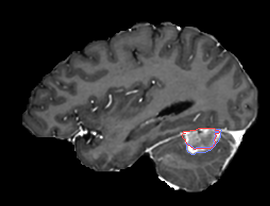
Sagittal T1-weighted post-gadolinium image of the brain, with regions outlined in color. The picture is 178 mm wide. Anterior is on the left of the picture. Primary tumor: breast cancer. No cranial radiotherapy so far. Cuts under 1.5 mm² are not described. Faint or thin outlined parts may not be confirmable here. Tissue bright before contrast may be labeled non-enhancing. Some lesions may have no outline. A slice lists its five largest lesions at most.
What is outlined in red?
A resection cavity of 24 × 13 mm lies near the tentorium on the left.
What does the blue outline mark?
There is enhancement along the surgical cavity in the left cerebellar hemisphere, measuring 26 × 13 mm in two parts.